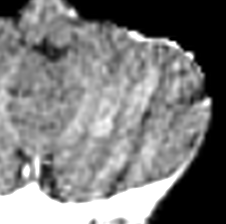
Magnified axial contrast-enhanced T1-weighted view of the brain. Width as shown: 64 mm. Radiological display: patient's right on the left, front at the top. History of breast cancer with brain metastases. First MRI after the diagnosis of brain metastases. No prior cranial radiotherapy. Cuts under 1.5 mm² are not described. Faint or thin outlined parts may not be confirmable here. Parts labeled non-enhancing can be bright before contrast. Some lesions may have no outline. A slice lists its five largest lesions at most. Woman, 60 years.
{"lesion 1": "enhancing lesion in the left cerebellar hemisphere, 7 × 5 mm"}